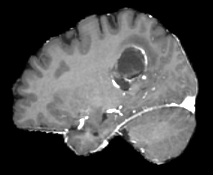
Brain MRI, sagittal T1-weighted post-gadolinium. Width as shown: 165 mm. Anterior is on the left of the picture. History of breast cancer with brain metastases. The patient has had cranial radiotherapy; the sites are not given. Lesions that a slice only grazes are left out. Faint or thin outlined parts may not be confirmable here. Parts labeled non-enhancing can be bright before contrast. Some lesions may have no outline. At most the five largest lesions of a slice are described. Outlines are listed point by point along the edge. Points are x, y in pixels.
There is a surgical cavity in the right cerebral hemisphere, 34 × 23 mm on this slice. Position: outline (129, 47) (139, 49) (145, 56) (145, 74) (133, 80) (128, 80) (125, 76) (124, 79) (129, 83) (129, 89) (122, 90) (115, 82) (115, 79) (120, 77) (116, 70) (118, 68) (118, 58) (120, 58) (125, 48). There is enhancing tissue at the cavity margin in the right cerebral hemisphere, measuring 34 × 30 mm in two parts. It barely stands out from the surrounding brain here. Position: parts at outline (116, 63) (118, 63) (117, 70) (120, 74) (120, 78) (113, 80) (112, 72) (115, 68) and outline (133, 44) (145, 49) (145, 52) (148, 56) (148, 78) (147, 80) (136, 80) (129, 85) (124, 80) (124, 76) (127, 76) (129, 80) (131, 80) (133, 78) (137, 78) (139, 75) (142, 75) (145, 73) (145, 57) (137, 49) (132, 47) (126, 48) (125, 51) (121, 54) (120, 59) (118, 58) (118, 53) (122, 49) (128, 45) (132, 45).